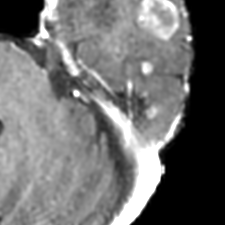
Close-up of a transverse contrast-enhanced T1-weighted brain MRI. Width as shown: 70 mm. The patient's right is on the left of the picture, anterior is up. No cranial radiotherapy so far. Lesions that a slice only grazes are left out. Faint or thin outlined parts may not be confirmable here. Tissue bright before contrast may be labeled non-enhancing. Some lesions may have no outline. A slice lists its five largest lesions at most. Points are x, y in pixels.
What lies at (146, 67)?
A metastasis, 4 mm, lies in the left temporal lobe.